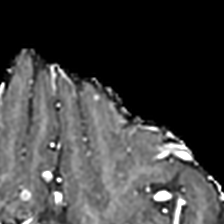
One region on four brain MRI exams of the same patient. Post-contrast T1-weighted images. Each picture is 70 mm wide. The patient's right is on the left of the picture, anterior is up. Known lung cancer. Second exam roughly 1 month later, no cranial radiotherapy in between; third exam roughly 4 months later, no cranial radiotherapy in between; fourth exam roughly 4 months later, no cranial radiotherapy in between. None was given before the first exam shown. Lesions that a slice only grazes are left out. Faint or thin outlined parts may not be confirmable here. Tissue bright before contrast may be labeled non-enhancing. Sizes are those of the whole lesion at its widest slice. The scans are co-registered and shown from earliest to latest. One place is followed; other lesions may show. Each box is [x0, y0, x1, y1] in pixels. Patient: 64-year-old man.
First exam: 2 mm, 0.007 mL, box [93, 93, 99, 100].
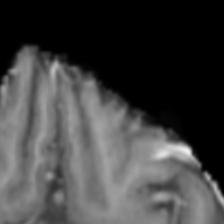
Second exam: no lesion outlined at this place.
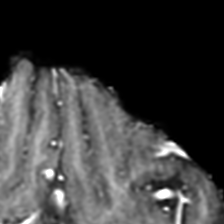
Third exam: no lesion outlined at this place.
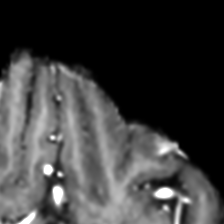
Fourth exam: no lesion outlined at this place.
{"lesion": "lesion in the left frontal region", "second exam": "has no outline now; it measured 2 mm", "third exam": "still has no outline", "fourth exam": "still has no outline"}